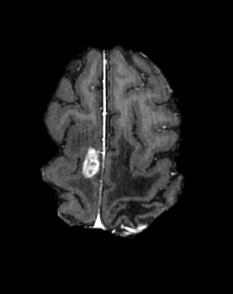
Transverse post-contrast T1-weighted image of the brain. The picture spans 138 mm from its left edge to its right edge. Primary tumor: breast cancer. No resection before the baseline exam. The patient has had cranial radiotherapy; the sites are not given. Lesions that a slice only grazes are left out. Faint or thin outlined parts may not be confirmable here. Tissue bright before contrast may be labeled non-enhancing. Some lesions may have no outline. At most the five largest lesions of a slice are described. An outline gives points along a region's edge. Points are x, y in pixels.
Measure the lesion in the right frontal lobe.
About 20 × 11 mm.
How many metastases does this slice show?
One: 20 × 11 mm in the right frontal lobe.